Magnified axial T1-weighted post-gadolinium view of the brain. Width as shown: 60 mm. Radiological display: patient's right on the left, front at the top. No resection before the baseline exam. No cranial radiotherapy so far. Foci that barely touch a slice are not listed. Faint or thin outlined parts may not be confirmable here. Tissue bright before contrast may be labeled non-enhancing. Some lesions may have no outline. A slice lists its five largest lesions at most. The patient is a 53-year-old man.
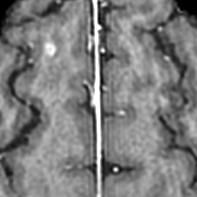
An enhancing metastasis, 5 × 4 mm, lies in the right frontal lobe.